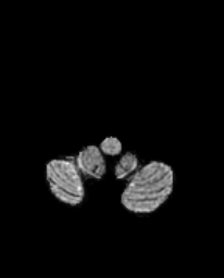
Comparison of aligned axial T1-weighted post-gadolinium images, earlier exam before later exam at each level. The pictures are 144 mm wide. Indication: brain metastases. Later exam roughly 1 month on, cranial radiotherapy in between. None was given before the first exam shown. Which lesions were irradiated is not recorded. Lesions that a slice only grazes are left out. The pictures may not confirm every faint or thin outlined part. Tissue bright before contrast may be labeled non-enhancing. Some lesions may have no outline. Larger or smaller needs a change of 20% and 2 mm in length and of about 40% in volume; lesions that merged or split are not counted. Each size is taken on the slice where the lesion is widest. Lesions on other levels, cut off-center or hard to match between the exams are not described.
Level 1, earlier: lesion over the right cerebellar hemisphere, 4 mm.
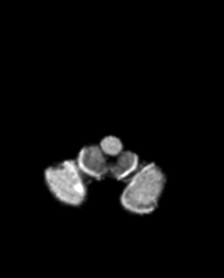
Level 1, later: the lesion over the right cerebellar hemisphere is larger: 31 mm, previously 4 mm.
- Among the lesions described: one larger.